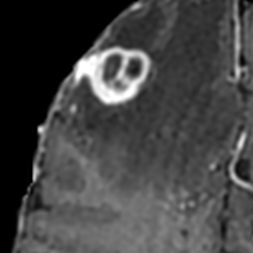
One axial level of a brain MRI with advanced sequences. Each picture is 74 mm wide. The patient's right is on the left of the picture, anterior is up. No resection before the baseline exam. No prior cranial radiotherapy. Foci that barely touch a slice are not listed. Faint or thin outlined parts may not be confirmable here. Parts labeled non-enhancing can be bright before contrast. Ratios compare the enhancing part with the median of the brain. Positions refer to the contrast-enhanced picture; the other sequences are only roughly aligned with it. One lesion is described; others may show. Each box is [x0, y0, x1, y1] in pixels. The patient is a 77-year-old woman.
Post-contrast T1-weighted image.
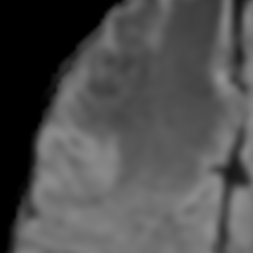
Diffusion-weighted image.
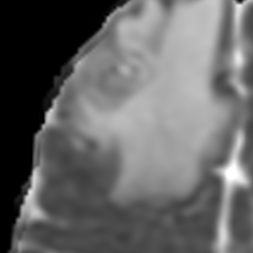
ADC map.
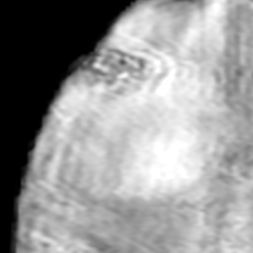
Susceptibility-weighted image.
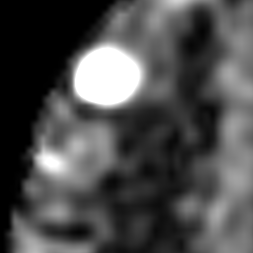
ASL perfusion image.
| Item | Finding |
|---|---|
| Lesion | enhancing lesion in the right frontal lobe, 20 × 18 mm, rim-enhancing; box [84, 47, 152, 104] |
| ADC | ratio 1.6 |
| Susceptibility | no marked signal loss |
| Perfusion | ratio 6.8 |